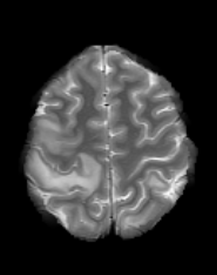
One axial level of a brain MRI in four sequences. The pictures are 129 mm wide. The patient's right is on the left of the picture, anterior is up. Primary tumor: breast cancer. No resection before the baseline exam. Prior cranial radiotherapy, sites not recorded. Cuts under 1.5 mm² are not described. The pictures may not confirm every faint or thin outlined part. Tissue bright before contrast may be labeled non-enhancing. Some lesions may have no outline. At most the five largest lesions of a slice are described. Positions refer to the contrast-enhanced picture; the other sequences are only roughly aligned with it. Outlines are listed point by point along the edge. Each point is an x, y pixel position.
T2-weighted image.
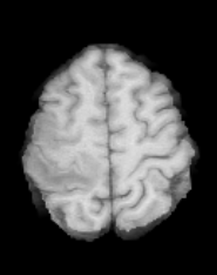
Pre-contrast T1-weighted image.
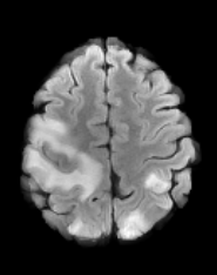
T2 FLAIR image.
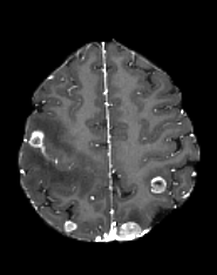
Contrast-enhanced T1-weighted image.
Findings: In the right frontoparietal region there is an enhancing lesion, 14 × 12 mm. It has a non-enhancing center. Surrounding edema measures 57 × 40 mm on this slice. In the picture: outline 34,129 42,129 43,132 46,134 46,137 43,140 46,149 42,151 38,148 32,148 28,144 30,134. There is an enhancing lesion in the right parietal lobe, measuring 9 × 7 mm. Bright T2/FLAIR signal (edema or treatment change) of 12 × 7 mm is outlined beside it. Location in the picture: outline 69,220 72,222 77,223 77,228 73,231 63,230 63,224 65,222 68,222. There is a lesion in the right frontoparietal region, measuring 5 × 4 mm. It barely stands out from the surrounding brain here. The bright T2/FLAIR signal around it joins that of the neighboring lesion. Position: outline 86,167 90,167 92,169 94,169 94,172 93,173 88,173 86,170. There is an enhancing lesion in the left parieto-occipital region, measuring 13 × 11 mm. Bright T2/FLAIR signal (edema or treatment change) of 15 × 11 mm is outlined beside it. In the picture: outline 125,222 136,222 141,227 141,233 137,238 127,240 121,237 120,227. In the left parietal lobe there is an enhancing lesion, 12 × 11 mm. A non-enhancing core lies within it. T2/FLAIR-bright signal of 10 × 6 mm, in keeping with edema, is outlined beside it. Location in the picture: outline 156,176 161,176 167,180 167,190 163,194 153,194 151,191 151,180.
Impression: Multiple brain metastases.